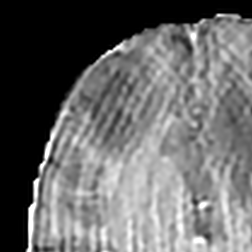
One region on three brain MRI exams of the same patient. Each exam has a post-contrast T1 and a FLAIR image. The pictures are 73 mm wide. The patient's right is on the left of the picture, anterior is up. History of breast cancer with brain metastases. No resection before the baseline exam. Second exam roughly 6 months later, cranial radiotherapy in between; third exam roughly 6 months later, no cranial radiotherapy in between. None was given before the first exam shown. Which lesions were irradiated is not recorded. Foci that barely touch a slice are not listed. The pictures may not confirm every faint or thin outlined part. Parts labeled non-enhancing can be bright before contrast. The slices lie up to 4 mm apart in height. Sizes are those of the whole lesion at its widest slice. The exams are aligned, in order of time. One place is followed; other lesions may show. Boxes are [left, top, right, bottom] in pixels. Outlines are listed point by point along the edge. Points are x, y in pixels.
First exam: no lesion outlined at this place.
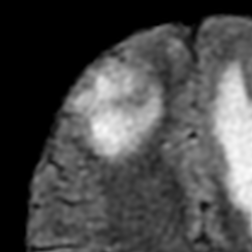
First exam, FLAIR image.
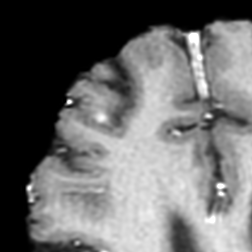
Second exam: 5 mm, 0.03 mL, box [94, 110, 108, 123].
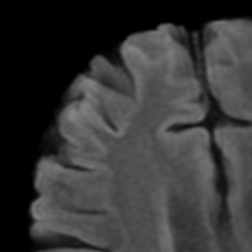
Second exam, FLAIR image.
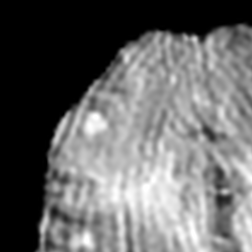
Third exam: 8 × 7 mm, 0.12 mL, outline 93,109 107,119 107,128 88,136 83,123.
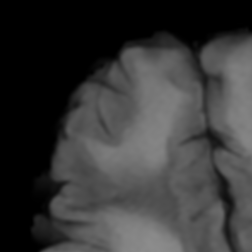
Third exam, FLAIR: edema 40 × 24 mm at this level, 2.8 mL in all.
A metastasis in the right frontal lobe is followed. On the second exam, it has newly appeared (5 mm). On the third exam, it increased from 5 to 8 mm (volume 0.03 to 0.12 mL).